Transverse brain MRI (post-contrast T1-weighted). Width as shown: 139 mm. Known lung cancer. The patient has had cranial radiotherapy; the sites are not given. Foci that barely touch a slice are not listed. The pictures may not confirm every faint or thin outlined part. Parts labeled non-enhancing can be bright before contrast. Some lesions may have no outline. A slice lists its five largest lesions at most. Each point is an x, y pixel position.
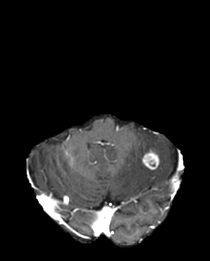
Findings: An enhancing lesion, 14 × 12 mm, lies in the left posterior fossa. A small part of it does not enhance. Position: (151, 160).
Impression: Metastatic lesion in the left posterior fossa.